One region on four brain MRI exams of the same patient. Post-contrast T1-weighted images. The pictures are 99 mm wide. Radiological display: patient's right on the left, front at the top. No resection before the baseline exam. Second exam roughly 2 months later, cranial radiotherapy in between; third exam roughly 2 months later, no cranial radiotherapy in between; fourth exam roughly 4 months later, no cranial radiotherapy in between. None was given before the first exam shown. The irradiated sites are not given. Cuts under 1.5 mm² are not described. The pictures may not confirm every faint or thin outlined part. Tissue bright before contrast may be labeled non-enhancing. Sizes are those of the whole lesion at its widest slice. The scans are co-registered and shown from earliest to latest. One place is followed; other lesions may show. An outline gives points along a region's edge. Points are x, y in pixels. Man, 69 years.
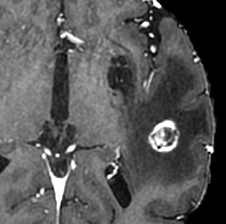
First exam: 17 × 15 mm, 1.5 mL, outline (171, 118) (181, 131) (179, 145) (169, 153) (158, 153) (151, 149) (148, 135) (157, 123).
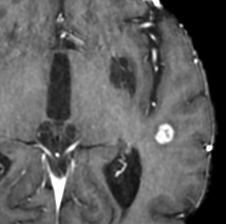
Second exam: 11 × 8 mm, 0.34 mL, outline (161, 123) (169, 123) (174, 128) (174, 137) (166, 145) (158, 145) (155, 140) (158, 125).
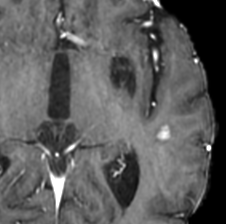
Third exam: 8 × 7 mm, 0.13 mL, outline (164, 124) (171, 128) (171, 138) (159, 142) (155, 135).
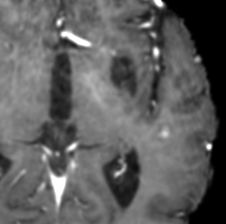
Fourth exam: 8 × 6 mm, 0.07 mL, faint, outline (164, 124) (169, 125) (169, 137) (162, 139) (157, 137) (156, 132).
Findings: A metastasis in the left temporal lobe is followed. On the second exam, it is smaller: 11 mm, previously 17 mm (volume 1.5 to 0.34 mL). On the third exam, it is smaller: 8 mm, previously 11 mm. On the fourth exam, it measures 8 mm, previously 8 mm (volume 0.13 to 0.07 mL).
Impression: Smaller lesion in the left temporal lobe.